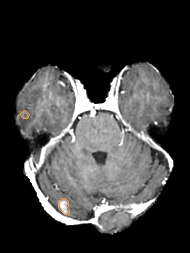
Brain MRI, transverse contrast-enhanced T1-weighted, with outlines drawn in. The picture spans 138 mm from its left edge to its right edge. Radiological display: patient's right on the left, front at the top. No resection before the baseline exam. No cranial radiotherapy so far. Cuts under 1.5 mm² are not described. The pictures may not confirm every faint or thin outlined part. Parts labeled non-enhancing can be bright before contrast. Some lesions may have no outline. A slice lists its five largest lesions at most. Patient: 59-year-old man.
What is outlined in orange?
A poorly enhancing lesion in the right temporal lobe measures 6 × 5 mm. An enhancing lesion, 12 × 8 mm, lies in the right cerebellar hemisphere.